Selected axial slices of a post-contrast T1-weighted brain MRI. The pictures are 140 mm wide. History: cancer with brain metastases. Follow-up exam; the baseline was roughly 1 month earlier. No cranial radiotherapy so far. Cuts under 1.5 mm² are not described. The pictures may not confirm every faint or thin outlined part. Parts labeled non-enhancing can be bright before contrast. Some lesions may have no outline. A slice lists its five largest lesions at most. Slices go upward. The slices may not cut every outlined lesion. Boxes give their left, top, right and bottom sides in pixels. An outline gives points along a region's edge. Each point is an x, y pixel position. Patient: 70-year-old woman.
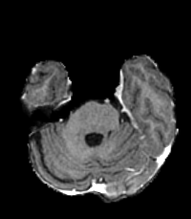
Slice 1: Sheet-like enhancing lesion over the left temporal region, 23 mm long and up to 5 mm thick, outline (120, 71) (122, 71) (123, 75) (123, 90) (121, 96) (121, 102) (115, 96) (117, 87) (120, 84).
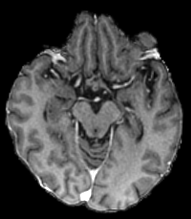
Slice 2: No lesion marked on this slice.
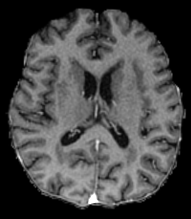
Slice 3: No lesion marked on this slice.
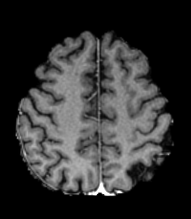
Slice 4: No lesion marked on this slice.
- One metastasis of 23 × 6 mm (1.0 mL) lies over the left temporal region.